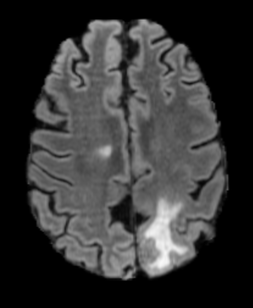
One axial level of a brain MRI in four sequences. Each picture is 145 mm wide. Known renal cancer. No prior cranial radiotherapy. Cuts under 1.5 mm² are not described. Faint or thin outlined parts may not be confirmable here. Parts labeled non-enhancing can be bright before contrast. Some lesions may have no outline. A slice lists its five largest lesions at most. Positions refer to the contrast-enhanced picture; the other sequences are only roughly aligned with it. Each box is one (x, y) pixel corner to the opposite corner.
FLAIR image.
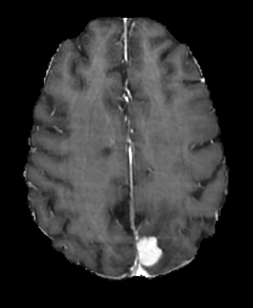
T1-weighted post-gadolinium image.
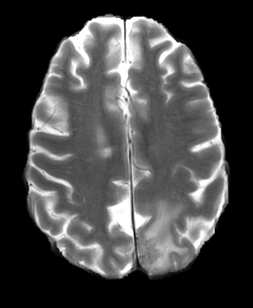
T2-weighted image.
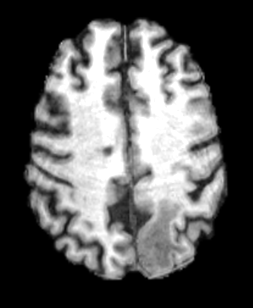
Unenhanced T1-weighted image.
- An enhancing metastasis in the left parietal lobe measures 19 × 17 mm. T2/FLAIR-bright signal around it, in keeping with edema, spans 46 × 31 mm. Location in the picture: box (136, 235) to (162, 267).